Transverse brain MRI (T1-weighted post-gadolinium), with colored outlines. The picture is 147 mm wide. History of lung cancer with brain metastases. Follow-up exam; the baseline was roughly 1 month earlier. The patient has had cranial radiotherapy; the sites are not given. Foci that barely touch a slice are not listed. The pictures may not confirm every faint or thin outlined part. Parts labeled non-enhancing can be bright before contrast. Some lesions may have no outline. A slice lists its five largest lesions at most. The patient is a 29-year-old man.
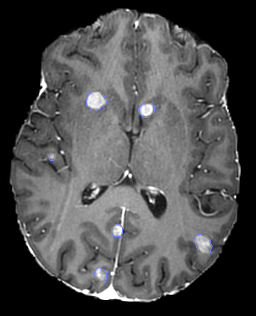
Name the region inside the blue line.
An enhancing metastasis, 11 × 11 mm, lies in the right deep gray matter. An enhancing nodule, 8 × 7 mm, lies in the right parieto-occipital region. There is an enhancing nodule in the paramedian parietal region, measuring 7 × 7 mm. There is an enhancing nodule in the left cerebral hemisphere, measuring 9 × 8 mm. There is a metastatic lesion in the left parietal lobe, measuring 12 × 9 mm.